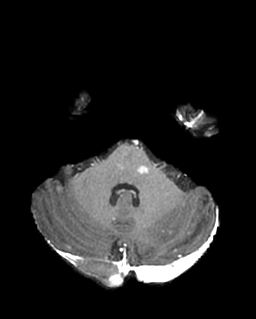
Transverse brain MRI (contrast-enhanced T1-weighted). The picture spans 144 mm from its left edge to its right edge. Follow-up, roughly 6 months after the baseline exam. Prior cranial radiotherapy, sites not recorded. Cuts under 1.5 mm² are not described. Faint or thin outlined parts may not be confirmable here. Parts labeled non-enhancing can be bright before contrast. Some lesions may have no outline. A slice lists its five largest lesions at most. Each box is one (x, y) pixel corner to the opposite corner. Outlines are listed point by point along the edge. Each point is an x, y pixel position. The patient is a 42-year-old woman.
Two lesions are outlined on this slice. A metastasis, 7 × 5 mm, lies in the left side of the brainstem. Location in the picture: outline 139,166 148,167 148,173 139,174 137,172. There is a faint lesion in the left cerebellar hemisphere, measuring 2 mm. Position: box (162, 229) to (164, 232).